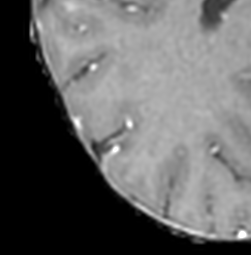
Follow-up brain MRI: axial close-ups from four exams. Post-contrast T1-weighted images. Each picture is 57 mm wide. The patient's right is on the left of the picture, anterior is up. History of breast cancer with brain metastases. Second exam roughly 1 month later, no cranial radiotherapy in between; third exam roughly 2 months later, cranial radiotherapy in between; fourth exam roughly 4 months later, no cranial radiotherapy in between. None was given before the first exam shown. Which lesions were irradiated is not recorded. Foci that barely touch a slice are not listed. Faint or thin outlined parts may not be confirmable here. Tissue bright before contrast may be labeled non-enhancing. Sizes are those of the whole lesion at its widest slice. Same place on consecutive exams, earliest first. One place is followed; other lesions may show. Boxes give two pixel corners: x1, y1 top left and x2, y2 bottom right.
First exam: no lesion outlined at this place.
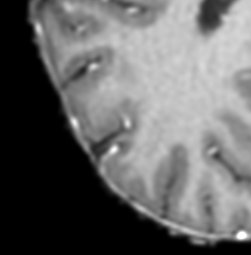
Second exam: no lesion outlined at this place.
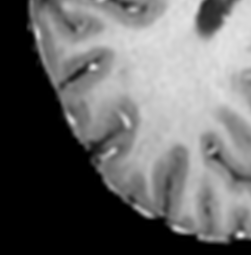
Third exam: no lesion outlined at this place.
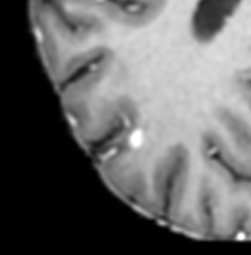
Fourth exam: 5 × 4 mm, 0.05 mL, box x1=129 y1=129 x2=145 y2=150.
- Target: a lesion in the right parieto-occipital region.
- On the second exam, it has no outline yet.
- On the third exam, it has no outline yet.
- On the fourth exam, it is new, measuring 5 mm.